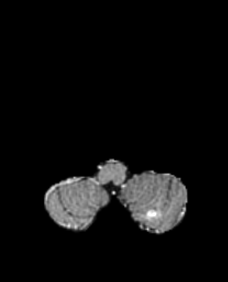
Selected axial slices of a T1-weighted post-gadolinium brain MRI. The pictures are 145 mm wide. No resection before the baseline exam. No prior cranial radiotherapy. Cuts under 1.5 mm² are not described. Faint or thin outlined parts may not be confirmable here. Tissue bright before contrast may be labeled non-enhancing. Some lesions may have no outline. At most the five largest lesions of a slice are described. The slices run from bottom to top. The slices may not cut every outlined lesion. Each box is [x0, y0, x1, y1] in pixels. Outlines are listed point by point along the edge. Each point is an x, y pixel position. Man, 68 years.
Slice 1: Metastasis in the left cerebellar hemisphere, 13 × 9 mm, outline 149,209 154,211 157,209 163,209 165,215 160,220 153,217 146,219 146,211.
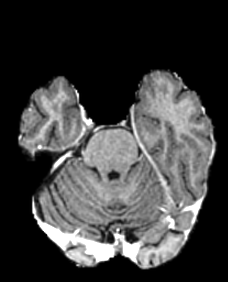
Slice 2: No metastasis is outlined at this level.
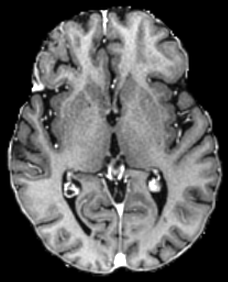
Slice 3: No metastasis recorded here.
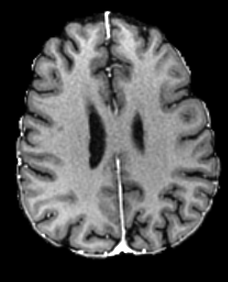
Slice 4: No metastasis is outlined at this level.
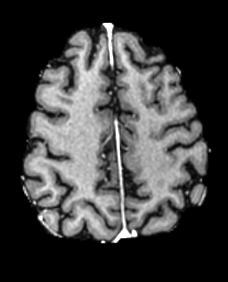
Slice 5: No metastasis recorded here.
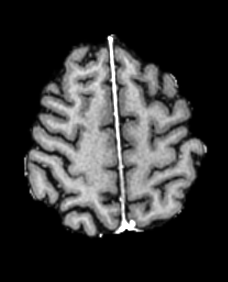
Slice 6: Lesion in the left frontoparietal region, 3 mm, box [179, 173, 183, 176].
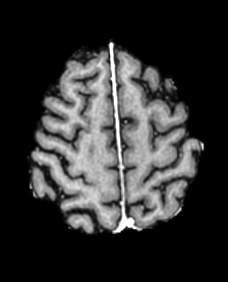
Slice 7: Enhancing metastasis in the left parietal lobe, 2 mm, box [149, 216, 151, 218].
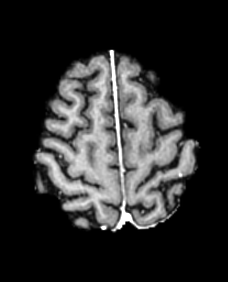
Slice 8: Enhancing nodule in the left frontoparietal region, 4 mm, box [179, 173, 183, 178].
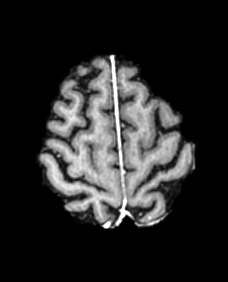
Slice 9: Enhancing lesion in the left parietal lobe, 3 mm, box [147, 216, 152, 220].
The exam shows five outlined metastases, 0.86 mL in all. The largest by volume lies in the left cerebellar hemisphere and measures 13 × 9 mm. Supratentorial: four; infratentorial: one.